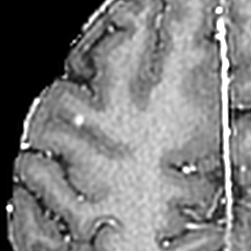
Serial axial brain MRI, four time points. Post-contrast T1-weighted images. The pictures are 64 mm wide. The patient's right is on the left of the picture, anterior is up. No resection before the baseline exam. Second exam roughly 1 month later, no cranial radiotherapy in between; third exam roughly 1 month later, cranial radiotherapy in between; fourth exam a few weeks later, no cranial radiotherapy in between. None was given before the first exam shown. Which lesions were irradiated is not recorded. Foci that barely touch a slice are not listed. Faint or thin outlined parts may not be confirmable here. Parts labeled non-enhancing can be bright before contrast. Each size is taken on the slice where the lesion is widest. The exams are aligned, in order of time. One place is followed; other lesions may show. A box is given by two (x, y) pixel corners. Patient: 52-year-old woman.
First exam: 4 mm, 0.02 mL, box (73, 114)-(84, 127).
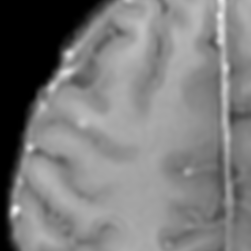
Second exam: 4 mm, 0.02 mL, faint, box (76, 116)-(87, 127).
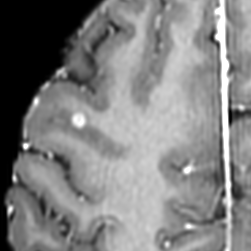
Third exam: 5 mm, 0.05 mL, box (70, 111)-(87, 128).
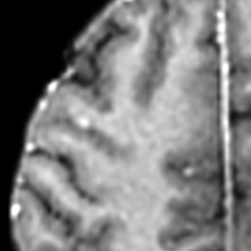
Fourth exam: 4 mm, 0.03 mL, box (75, 116)-(89, 130).
The images follow a metastasis in the right frontal lobe. On the second exam, it measures 4 mm against 4 mm before (volume 0.02 to 0.02 mL). On the third exam, it measures 5 mm, previously 4 mm (volume 0.02 to 0.05 mL). On the fourth exam, it measures 4 mm, previously 5 mm (volume 0.05 to 0.03 mL).